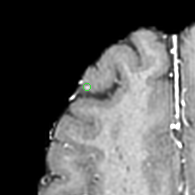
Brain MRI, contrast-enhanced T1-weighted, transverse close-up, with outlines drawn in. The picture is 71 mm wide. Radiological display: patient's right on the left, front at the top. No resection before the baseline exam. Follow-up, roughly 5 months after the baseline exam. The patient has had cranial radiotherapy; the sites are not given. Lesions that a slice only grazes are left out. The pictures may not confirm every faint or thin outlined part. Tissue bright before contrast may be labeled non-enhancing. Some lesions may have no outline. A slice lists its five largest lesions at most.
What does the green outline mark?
There is an enhancing metastasis in the right frontal lobe, measuring 2 mm.